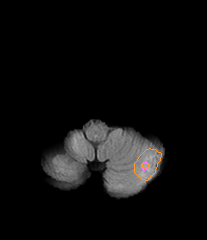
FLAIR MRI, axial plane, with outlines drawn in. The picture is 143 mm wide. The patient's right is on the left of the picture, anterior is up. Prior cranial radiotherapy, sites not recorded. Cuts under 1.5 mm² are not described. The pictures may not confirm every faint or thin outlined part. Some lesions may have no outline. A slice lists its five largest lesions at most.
Magenta: tumor; orange: FLAIR-bright signal (edema or treatment change).
- In the left cerebellar hemisphere there is a lesion, 6 × 5 mm. Surrounding edema measures 22 × 18 mm on this slice.